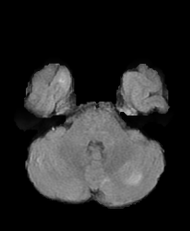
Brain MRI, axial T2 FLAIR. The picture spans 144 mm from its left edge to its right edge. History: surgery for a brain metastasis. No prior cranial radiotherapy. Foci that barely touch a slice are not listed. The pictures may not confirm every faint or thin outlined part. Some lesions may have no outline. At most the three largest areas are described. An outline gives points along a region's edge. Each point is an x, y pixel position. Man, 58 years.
Edema of 19 × 16 mm is seen at this level, with no outlined lesion in it. Extent of the bright signal: outline (126, 163) (135, 165) (142, 172) (142, 180) (136, 186) (126, 184) (121, 177) (120, 170). Bright signal of 5 × 3 mm, edema or treatment change, borders a 9 × 6 mm lesion in the left medial cerebellum. Extent of the bright signal: outline (104, 178) (110, 178) (110, 182) (108, 182) (108, 181) (107, 180) (106, 180) (105, 179).